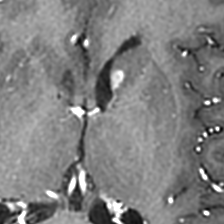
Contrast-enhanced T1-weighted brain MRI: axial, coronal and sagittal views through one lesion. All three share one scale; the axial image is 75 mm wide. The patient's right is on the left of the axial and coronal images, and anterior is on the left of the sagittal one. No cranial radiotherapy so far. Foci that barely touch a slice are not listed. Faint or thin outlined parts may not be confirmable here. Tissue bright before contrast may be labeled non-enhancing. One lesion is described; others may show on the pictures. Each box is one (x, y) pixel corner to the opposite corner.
Axial: 8 × 6 mm, box (110, 68) to (125, 91).
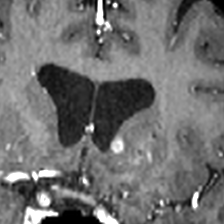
Coronal: 7 × 6 mm, box (110, 135) to (125, 154).
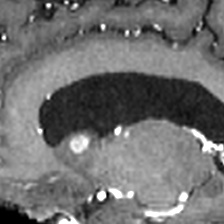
Sagittal: 8 × 7 mm, box (68, 135) to (91, 154).
{"lesion": "metastasis in the left deep gray matter", "size": "8 × 6 mm axial, 6 mm high, 0.12 mL"}